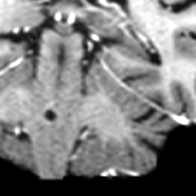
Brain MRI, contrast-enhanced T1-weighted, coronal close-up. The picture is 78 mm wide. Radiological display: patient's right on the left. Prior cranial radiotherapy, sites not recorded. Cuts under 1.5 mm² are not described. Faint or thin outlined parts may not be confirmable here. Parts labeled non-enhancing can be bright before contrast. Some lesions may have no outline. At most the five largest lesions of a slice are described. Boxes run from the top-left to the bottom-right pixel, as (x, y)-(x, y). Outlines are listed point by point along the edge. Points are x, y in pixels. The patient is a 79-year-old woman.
{"cavity": "in the brainstem, 6 × 4 mm; outline (46, 109) (52, 109) (56, 113) (55, 121) (41, 117)", "lesion 1": "enhancement along the surgical cavity in the brainstem, 4 mm, faint; box (42, 119)-(51, 127)", "lesion 2": "enhancement along the surgical cavity in the brainstem, 3 mm, faint; box (46, 102)-(52, 107)"}